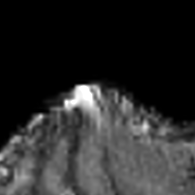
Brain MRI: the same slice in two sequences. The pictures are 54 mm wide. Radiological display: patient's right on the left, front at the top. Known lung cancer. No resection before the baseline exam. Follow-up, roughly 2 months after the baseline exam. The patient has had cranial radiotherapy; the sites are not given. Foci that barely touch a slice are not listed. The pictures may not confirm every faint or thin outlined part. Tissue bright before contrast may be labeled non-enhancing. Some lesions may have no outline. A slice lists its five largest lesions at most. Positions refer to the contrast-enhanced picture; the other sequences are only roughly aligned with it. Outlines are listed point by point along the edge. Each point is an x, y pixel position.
Contrast-enhanced T1-weighted image.
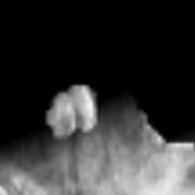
Unenhanced T1-weighted image.
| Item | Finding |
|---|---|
| Lesion 1 | enhancing metastasis in the paramedian frontal region, 10 × 9 mm; outline 76,85 96,85 91,92 93,100 98,104 97,110 85,110 80,103 77,103 74,108 65,107 66,100 75,97 |